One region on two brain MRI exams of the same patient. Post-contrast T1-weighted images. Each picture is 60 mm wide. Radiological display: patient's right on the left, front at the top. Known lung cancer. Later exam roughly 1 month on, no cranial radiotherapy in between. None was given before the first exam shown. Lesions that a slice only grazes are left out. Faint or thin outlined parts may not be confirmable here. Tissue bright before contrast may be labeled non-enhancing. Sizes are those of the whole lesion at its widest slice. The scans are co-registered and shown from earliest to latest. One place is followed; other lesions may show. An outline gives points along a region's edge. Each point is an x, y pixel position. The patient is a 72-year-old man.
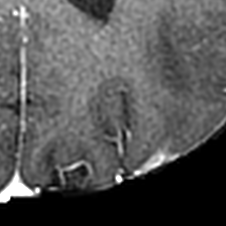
First exam: 9 × 3 mm, 0.05 mL, outline 159,150 169,152 166,160 158,168 146,171 145,164 148,158.
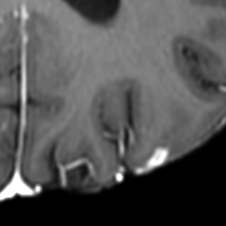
Second exam: 8 × 4 mm, 0.09 mL, outline 156,145 166,148 169,152 163,163 150,169 147,167 147,160.
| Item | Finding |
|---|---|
| Lesion | lesion in the left parieto-occipital region |
| Second exam | measures 8 mm against 9 mm before (volume 0.05 to 0.09 mL) |